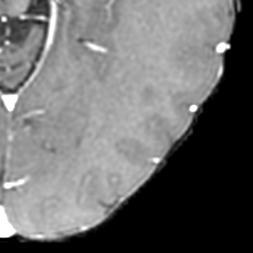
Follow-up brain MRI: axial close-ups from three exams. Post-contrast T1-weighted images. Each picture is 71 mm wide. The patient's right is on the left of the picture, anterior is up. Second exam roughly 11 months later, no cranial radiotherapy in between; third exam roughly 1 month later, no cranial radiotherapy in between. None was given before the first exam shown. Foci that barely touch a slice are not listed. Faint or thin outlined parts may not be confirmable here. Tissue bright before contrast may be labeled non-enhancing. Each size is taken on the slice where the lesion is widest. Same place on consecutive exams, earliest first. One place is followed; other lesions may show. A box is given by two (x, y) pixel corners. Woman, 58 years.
First exam: no lesion outlined at this place.
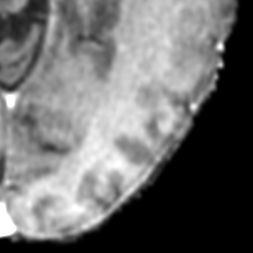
Second exam: 6 × 5 mm, 0.08 mL, box (158, 118)-(173, 136).
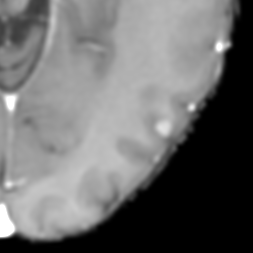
Third exam: 6 × 6 mm, 0.10 mL, box (153, 121)-(171, 138).
{"lesion": "metastasis in the left occipital lobe", "second exam": "is new, measuring 6 mm", "third exam": "measures 6 mm against 6 mm before (volume 0.08 to 0.10 mL)"}